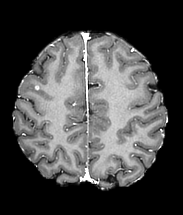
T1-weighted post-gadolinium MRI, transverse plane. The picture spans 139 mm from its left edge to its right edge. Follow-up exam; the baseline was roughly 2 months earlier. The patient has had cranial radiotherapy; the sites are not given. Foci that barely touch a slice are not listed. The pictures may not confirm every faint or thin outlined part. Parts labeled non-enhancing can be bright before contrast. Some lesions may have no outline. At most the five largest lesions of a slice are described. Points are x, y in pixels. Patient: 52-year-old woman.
An enhancing lesion, 5 mm, lies in the right frontal lobe. Location in the picture: (37, 87).